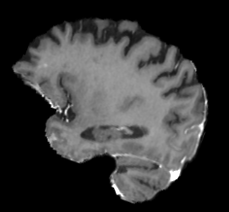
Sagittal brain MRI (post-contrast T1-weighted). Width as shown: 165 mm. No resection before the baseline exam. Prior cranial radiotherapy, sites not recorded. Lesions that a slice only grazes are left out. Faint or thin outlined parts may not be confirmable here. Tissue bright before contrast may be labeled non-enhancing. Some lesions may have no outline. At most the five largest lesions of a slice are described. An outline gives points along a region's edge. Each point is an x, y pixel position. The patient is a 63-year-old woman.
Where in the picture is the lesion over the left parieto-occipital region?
Outline (202, 121) (204, 121) (203, 131) (201, 134) (201, 137) (198, 139) (198, 134) (201, 131) (201, 130) (198, 125) (201, 123).
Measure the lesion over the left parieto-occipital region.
About 14 mm long and up to 3 mm thick.